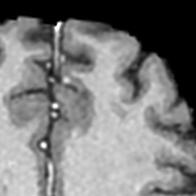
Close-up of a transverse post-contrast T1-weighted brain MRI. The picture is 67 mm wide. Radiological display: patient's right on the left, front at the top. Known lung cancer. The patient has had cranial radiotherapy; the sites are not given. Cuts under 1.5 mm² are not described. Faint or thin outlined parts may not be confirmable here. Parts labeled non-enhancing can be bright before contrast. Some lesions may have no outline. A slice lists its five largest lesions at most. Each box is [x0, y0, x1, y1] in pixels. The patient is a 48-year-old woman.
An enhancing metastasis, 2 mm, lies in the paramedian frontal region. Position: box [63, 78, 70, 84].